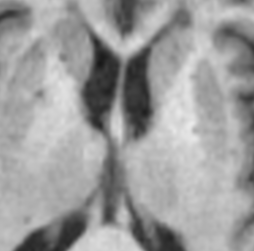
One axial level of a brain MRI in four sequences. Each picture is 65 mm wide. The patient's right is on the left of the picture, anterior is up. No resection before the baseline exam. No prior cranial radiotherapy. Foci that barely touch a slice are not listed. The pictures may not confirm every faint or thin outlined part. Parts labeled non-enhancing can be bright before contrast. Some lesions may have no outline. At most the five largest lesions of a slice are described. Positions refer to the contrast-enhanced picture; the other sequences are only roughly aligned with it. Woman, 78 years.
Pre-contrast T1-weighted image.
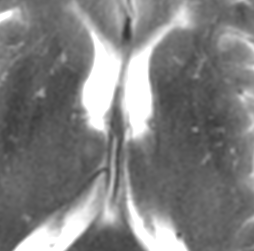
T2-weighted image.
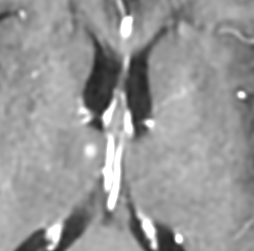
T1-weighted post-gadolinium image.
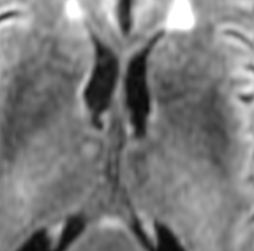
T2 FLAIR image.
An enhancing lesion, 6 × 4 mm, lies near the midline.